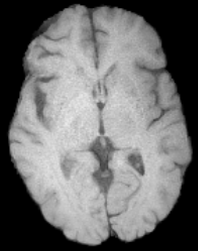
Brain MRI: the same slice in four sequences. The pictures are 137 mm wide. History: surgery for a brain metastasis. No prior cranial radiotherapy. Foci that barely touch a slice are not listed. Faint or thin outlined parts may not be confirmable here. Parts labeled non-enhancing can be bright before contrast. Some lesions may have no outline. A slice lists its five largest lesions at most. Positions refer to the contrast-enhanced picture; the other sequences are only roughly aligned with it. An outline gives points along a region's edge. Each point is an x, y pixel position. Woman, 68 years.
Pre-contrast T1-weighted image.
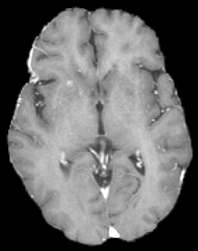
Post-contrast T1-weighted image.
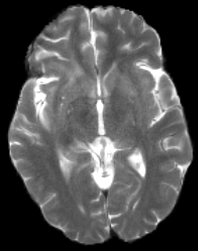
T2-weighted image.
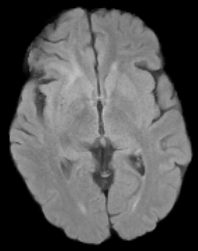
FLAIR image.
Findings: A lesion, 6 × 5 mm, lies in the right deep gray matter. Its enhancement is faint at this level. T2/FLAIR-bright signal around it, in keeping with edema, spans 31 × 27 mm. In the picture: outline (68, 80) (73, 80) (73, 85) (71, 87) (66, 86) (65, 83).
Impression: Faint lesion in the right deep gray matter.